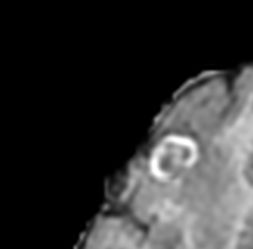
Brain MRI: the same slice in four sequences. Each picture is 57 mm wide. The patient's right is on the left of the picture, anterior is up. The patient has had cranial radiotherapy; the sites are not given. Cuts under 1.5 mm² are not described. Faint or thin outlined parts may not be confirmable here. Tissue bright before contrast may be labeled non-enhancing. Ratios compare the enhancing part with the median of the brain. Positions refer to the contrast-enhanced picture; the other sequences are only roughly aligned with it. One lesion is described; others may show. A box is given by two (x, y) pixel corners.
T1-weighted post-gadolinium image.
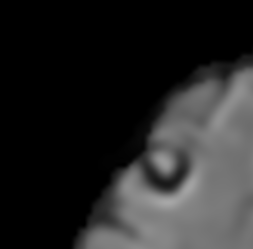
Diffusion-weighted image.
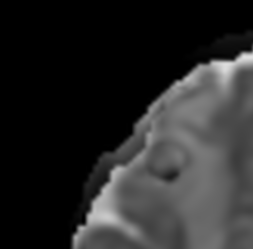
ADC map.
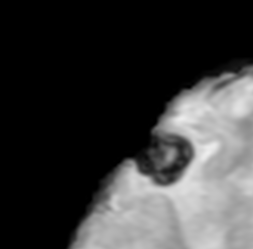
Susceptibility-weighted image.
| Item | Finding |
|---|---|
| Lesion | enhancing lesion in the right frontal lobe, 13 × 10 mm, rim-enhancing; box (148, 132)-(198, 182) |
| ADC | ratio 1.2 |